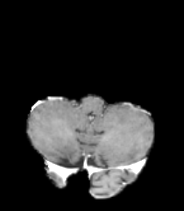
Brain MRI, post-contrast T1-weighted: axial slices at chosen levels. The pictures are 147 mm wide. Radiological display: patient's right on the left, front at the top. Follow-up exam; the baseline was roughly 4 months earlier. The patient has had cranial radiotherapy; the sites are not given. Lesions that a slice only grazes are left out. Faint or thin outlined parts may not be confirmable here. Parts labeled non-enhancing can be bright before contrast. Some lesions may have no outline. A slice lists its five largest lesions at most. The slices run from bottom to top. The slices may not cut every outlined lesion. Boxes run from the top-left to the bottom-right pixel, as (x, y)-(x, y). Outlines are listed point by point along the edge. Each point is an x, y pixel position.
Slice 1: No metastasis recorded here.
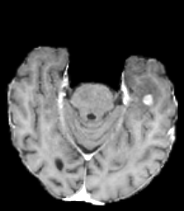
Slice 2: Metastasis in the left temporal lobe, 12 × 10 mm, outline (147, 94) (152, 94) (153, 95) (153, 107) (147, 107) (146, 105) (144, 105) (142, 103) (142, 97).
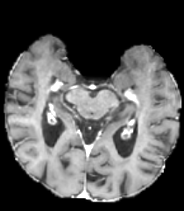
Slice 3: No lesion marked on this slice.
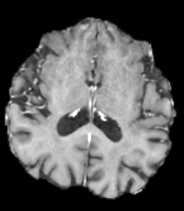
Slice 4: No metastasis is outlined at this level.
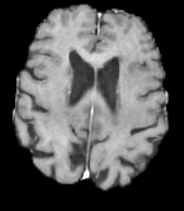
Slice 5: No metastasis recorded here.
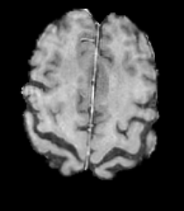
Slice 6: Lesion in the right frontoparietal region, 3 mm, box (74, 145)-(77, 147).
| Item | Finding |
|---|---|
| Metastases | 2, total 0.52 mL |
| Largest by volume | 12 × 10 mm in the left temporal lobe |